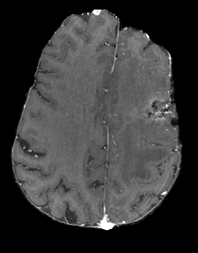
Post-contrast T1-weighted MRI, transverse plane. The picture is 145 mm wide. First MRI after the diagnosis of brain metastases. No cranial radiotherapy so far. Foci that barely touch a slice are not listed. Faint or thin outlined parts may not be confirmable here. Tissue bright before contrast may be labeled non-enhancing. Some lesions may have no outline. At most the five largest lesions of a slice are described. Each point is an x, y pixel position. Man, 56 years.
Findings: Postoperative cavity in the left frontal lobe, 23 × 18 mm. Position: parts at (155, 110) and (173, 121). In the right parietal lobe there is a poorly enhancing lesion, 4 mm. In the picture: (35, 196). In the right parietal lobe there is a lesion, 4 mm. Position: (69, 208). A metastatic lesion, 8 × 5 mm, lies at the surface of the right frontal region. It has a part labeled non-enhancing. Position: (96, 11). There is enhancement along the surgical cavity in the left frontal lobe, measuring 3 mm. It barely stands out from the surrounding brain here. Position: (151, 100). There is enhancement along the surgical cavity in the left frontal lobe, measuring 8 × 4 mm in two parts. Position: parts at (162, 107) and (164, 112).
Impression: Multiple brain metastases.